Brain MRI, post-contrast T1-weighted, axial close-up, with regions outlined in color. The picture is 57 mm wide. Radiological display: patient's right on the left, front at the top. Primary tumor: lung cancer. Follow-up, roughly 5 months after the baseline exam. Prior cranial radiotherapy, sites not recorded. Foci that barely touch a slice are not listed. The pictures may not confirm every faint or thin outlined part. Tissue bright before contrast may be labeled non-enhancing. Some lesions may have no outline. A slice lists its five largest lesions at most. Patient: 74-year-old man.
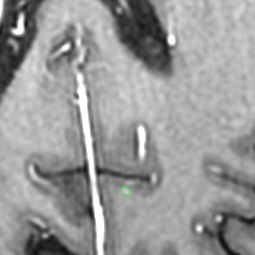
Green: tumor.
An enhancing nodule in the paramedian parietal region measures 2 mm.